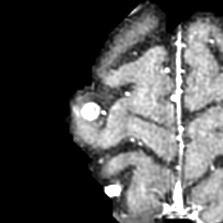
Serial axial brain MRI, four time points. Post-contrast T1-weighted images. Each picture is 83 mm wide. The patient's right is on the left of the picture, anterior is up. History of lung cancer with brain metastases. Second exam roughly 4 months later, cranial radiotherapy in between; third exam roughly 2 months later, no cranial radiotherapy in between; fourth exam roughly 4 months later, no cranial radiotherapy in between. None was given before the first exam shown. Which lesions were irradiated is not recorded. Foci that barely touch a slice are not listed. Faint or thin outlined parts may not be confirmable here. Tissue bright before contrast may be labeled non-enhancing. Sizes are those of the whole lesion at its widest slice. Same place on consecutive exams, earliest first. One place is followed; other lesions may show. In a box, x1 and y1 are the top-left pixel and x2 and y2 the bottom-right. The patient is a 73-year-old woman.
First exam: 9 × 8 mm, 0.26 mL, box x1=79 y1=101 x2=102 y2=122.
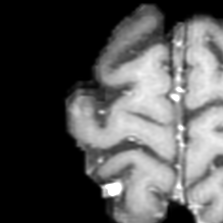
Second exam: 4 mm, 0.04 mL, faint, box x1=84 y1=107 x2=93 y2=115.
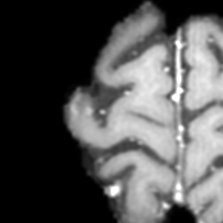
Third exam: 4 mm, 0.02 mL, box x1=83 y1=107 x2=92 y2=117.
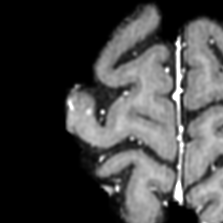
Fourth exam: 4 mm, 0.02 mL, box x1=85 y1=107 x2=92 y2=117.
A lesion in the right frontal region is followed. On the second exam, it is smaller: 4 mm, previously 9 mm (volume 0.26 to 0.04 mL). On the third exam, it measures 4 mm against 4 mm before (volume 0.04 to 0.02 mL). On the fourth exam, it measures 4 mm against 4 mm before (volume 0.02 to 0.02 mL).